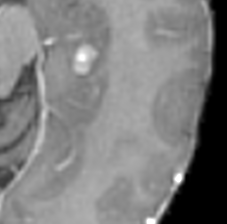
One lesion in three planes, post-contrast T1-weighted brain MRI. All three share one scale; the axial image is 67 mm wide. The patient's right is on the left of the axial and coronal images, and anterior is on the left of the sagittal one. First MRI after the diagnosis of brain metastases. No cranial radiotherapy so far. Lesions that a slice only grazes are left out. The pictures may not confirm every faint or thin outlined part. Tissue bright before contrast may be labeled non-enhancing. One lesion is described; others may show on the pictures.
Axial: 10 × 8 mm.
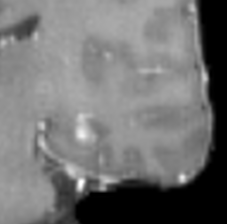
Coronal: 9 × 7 mm.
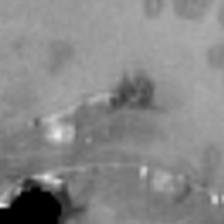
Sagittal: 11 × 10 mm.
- There is a metastasis in the left cerebral hemisphere.
- It measures 10 × 8 mm in the axial plane and 8 mm in total height, with a volume of 0.27 mL.